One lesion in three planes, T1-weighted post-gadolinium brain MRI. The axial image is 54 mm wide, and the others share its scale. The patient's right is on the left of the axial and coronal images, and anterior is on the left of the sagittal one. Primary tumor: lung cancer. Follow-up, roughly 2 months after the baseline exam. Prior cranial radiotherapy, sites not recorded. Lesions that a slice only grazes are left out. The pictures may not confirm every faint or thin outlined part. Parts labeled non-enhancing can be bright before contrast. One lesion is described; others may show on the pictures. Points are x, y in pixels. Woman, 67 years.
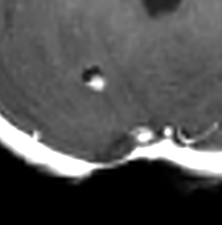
Axial: 7 × 5 mm, (98, 83).
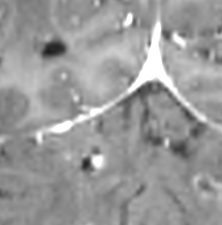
Coronal: 7 × 6 mm, (91, 158).
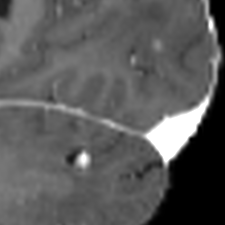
Sagittal: 5 × 5 mm, (83, 160).
The images show a metastasis in the right cerebellar hemisphere. It measures 7 × 5 mm in the axial plane and 6 mm in total height, with a volume of 0.07 mL.